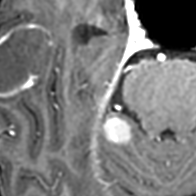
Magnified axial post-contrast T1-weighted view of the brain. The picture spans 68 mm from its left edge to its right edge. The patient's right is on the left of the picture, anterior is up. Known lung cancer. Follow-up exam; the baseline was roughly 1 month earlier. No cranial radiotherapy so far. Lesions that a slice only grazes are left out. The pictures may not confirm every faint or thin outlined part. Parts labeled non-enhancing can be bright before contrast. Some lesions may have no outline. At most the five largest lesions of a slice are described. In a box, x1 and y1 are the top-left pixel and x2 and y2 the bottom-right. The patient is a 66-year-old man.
A largely non-enhancing metastasis, 30 × 20 mm in the part shown, lies in the right temporal lobe. It is ring-enhancing. Position: box x1=0 y1=23 x2=53 y2=100. There is a lesion near the tentorium on the right, measuring 11 × 9 mm. It has a part labeled non-enhancing. In the picture: box x1=106 y1=119 x2=132 y2=144.